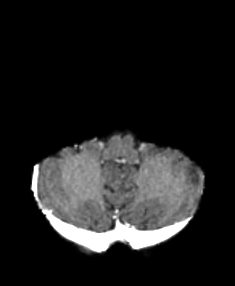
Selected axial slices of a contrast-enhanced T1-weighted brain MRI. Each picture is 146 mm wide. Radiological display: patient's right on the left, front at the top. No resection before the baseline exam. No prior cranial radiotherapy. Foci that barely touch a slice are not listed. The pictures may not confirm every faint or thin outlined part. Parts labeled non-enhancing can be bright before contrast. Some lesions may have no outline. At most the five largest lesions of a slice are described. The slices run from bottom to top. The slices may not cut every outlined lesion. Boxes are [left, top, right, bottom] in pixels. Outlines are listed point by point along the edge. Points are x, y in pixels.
Slice 1: No lesion marked on this slice.
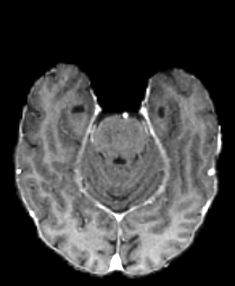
Slice 2: No metastasis is outlined at this level.
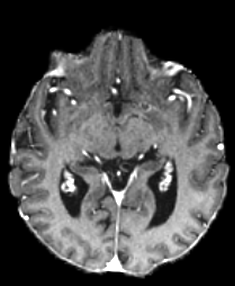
Slice 3: No metastasis is outlined at this level.
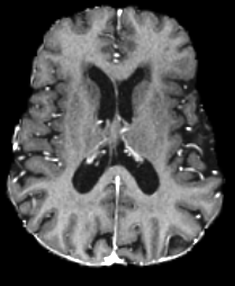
Slice 4: No lesion marked on this slice.
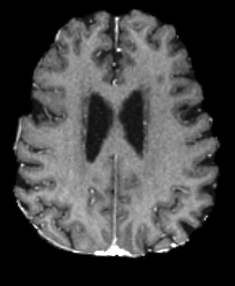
Slice 5: No lesion marked on this slice.
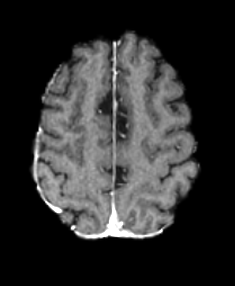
Slice 6: No metastasis is outlined at this level.
{"metastases": "none outlined"}